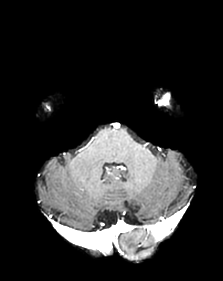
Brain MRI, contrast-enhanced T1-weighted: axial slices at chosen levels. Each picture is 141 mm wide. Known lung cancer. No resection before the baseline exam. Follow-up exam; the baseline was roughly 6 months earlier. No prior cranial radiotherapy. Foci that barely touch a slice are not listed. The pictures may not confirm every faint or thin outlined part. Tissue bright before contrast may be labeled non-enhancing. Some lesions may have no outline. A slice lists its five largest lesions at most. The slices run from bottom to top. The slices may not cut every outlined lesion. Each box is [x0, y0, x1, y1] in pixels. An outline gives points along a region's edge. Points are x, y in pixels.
Slice 1: No lesion marked on this slice.
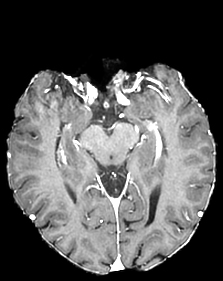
Slice 2: No lesion marked on this slice.
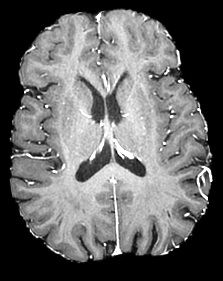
Slice 3: Poorly enhancing lesion in the right parietal lobe, 3 mm, (83, 223).
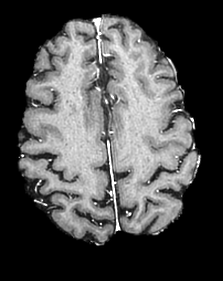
Slice 4: No metastasis recorded here.
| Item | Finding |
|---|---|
| Metastasis | single, 3 mm in the right parietal lobe, 0.01 mL |